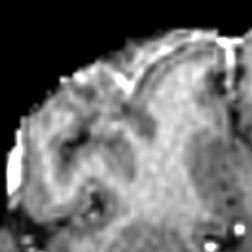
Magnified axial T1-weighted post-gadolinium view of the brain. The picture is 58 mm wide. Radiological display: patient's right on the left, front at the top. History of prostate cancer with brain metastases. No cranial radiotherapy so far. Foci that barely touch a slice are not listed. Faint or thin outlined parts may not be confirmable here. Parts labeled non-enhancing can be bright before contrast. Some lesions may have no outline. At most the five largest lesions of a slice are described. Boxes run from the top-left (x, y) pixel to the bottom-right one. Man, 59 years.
Over the right frontal region there is a plaque-like enhancing deposit, 9 × 5 mm. In the picture: box (72, 60) to (110, 85). A plaque-like enhancing deposit, 22 mm from end to end in three parts, lies over the right frontal region. In the picture: parts at box (123, 45) to (141, 54) and box (142, 29) to (186, 54) and box (201, 31) to (217, 42).